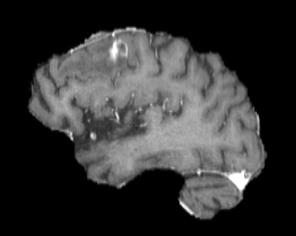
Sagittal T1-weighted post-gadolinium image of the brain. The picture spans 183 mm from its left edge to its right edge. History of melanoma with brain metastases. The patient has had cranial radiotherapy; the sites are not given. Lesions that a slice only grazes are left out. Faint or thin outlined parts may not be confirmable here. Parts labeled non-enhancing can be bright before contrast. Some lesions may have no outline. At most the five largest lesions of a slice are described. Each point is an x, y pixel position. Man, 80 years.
There is a plaque-like enhancing deposit over the left frontal region, measuring 43 mm from end to end in four parts. A small part of it does not enhance. Position: largest parts at (92, 41) and (119, 49) and (136, 30).